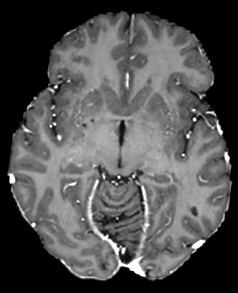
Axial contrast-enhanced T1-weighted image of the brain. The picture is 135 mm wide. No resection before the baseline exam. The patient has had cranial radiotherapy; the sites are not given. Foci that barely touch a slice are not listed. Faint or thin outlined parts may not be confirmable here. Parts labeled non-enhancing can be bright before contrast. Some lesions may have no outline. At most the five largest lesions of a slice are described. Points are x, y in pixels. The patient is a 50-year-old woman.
{"cavity": "in the left temporal lobe, 7 × 5 mm; (194, 210)"}